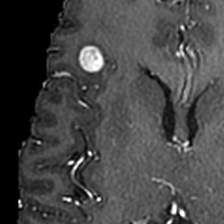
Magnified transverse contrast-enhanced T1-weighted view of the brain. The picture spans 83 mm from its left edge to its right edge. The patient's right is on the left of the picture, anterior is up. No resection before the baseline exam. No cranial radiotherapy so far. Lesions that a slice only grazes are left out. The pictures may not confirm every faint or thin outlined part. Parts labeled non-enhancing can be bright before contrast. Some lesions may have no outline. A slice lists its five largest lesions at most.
There is a metastasis in the right frontal lobe, measuring 11 × 10 mm.